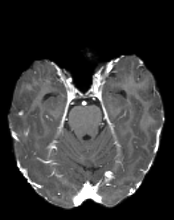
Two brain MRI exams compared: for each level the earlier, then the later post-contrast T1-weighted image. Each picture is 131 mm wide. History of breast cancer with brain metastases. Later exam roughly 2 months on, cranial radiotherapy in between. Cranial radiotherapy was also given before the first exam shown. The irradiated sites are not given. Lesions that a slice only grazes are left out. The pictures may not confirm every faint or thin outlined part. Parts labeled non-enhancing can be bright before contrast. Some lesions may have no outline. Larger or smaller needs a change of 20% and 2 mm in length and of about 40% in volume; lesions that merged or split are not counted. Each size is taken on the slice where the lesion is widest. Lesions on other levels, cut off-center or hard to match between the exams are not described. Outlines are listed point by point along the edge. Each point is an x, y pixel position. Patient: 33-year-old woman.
Level 1, earlier: lesion in the right temporal lobe, 5 mm, outline 22,109 24,115 18,116.
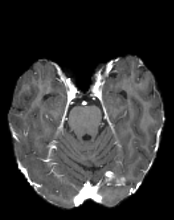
Level 1, later: the lesion in the right temporal lobe has no outline now; it measured 5 mm.
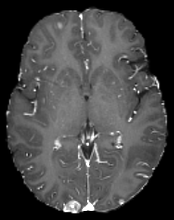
Level 2, earlier: lesion in the right occipital lobe, 14 mm, outline 72,199 80,202 81,204 80,211 78,213 71,213 63,211 63,207 65,206 65,204 67,204; lesion in the left occipital lobe, 6 mm, outline 119,199 124,199 124,205 119,204.
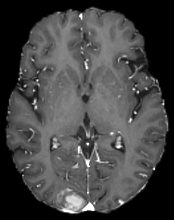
Level 2, later: the lesion in the right occipital lobe increased from 14 to 25 mm (volume 0.75 to 5.5 mL), outline 67,187 86,200 78,213 63,212 59,207 57,193, with a gap at outline 65,192 68,192 68,196 67,196 65,199 65,208 63,208 62,206 59,203 62,201 62,196 63,193; the lesion in the left occipital lobe measures about the same, 6 mm, outline 118,199 123,199 124,204 119,204.
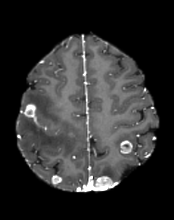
Level 3, earlier: lesion in the left parieto-occipital region, 13 mm, outline 100,176 108,176 112,180 112,186 109,189 100,190 96,188 96,180; lesion in the left parietal lobe, 12 mm, outline 124,140 128,140 129,142 133,143 133,151 130,154 122,154 121,153 121,142 123,142; lesion in the right parietal lobe, 9 mm, outline 57,175 62,177 62,181 58,184 51,183 51,177.
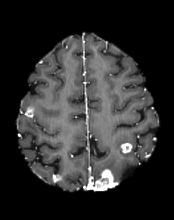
Level 3, later: the lesion in the left parieto-occipital region is larger: 19 mm, previously 13 mm (volume 0.84 to 1.7 mL), outline 108,168 114,176 114,186 106,190 97,190 96,180; the lesion in the left parietal lobe measures 10 mm against 12 mm before (volume 0.53 to 0.39 mL), outline 121,143 131,143 133,144 133,149 131,152 124,153 121,150; the lesion in the right parietal lobe measures about the same, 10 mm, outline 53,174 59,174 62,176 62,180 54,183.
{"changes": "two larger, two stable, one no longer outlined"}